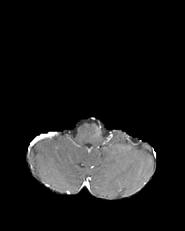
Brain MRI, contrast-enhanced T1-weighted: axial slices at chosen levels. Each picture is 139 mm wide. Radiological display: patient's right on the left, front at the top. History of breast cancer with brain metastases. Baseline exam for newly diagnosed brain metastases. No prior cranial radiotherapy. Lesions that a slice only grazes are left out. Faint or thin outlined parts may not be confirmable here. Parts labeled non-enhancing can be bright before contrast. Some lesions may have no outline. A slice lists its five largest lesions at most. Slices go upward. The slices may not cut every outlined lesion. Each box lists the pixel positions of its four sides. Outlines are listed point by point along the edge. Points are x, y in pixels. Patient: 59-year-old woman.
Slice 1: No metastasis recorded here.
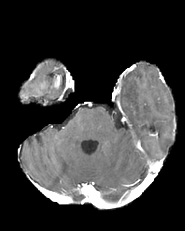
Slice 2: No metastasis is outlined at this level.
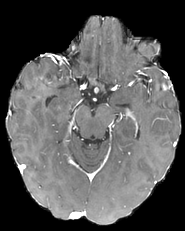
Slice 3: No metastasis recorded here.
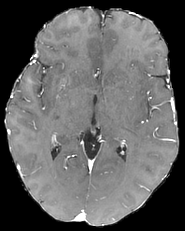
Slice 4: No lesion marked on this slice.
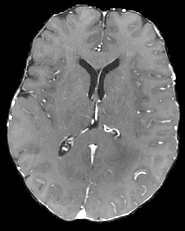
Slice 5: Poorly enhancing lesion in the right frontal lobe, 2 mm, box left=47, top=39, right=49, bottom=41.
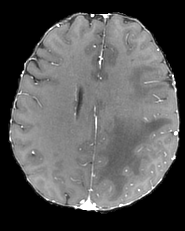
Slice 6: No lesion marked on this slice.
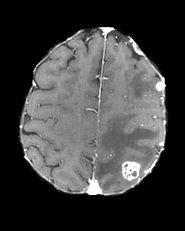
Slice 7: Enhancing lesion in the left parietal lobe, 16 × 16 mm, outline (124, 161) (136, 161) (141, 164) (141, 171) (137, 179) (129, 181) (123, 177) (121, 172); enhancing metastasis in the left frontal lobe, 9 × 8 mm, outline (160, 81) (164, 82) (165, 84) (164, 91) (162, 92) (156, 91) (155, 87) (156, 84).
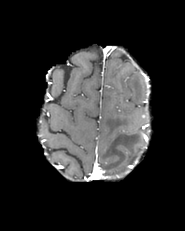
Slice 8: Metastasis in the left frontal lobe, 4 mm, box left=141, top=115, right=146, bottom=119.
Findings: The exam shows four outlined metastases, 2.3 mL in all. The largest by volume lies in the left parietal lobe and measures 16 × 16 mm.
Impression: Multiple brain metastases.